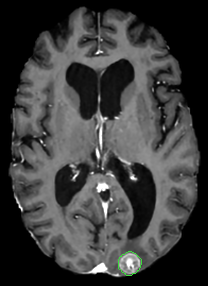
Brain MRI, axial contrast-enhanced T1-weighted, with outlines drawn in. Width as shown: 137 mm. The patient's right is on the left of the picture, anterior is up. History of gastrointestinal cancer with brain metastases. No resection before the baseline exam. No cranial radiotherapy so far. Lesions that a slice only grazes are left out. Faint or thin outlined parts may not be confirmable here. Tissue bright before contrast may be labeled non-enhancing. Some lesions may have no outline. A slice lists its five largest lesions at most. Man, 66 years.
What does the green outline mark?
A metastasis in the left occipital lobe measures 16 × 15 mm.